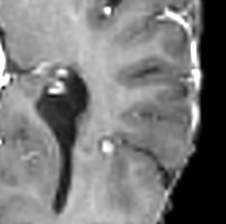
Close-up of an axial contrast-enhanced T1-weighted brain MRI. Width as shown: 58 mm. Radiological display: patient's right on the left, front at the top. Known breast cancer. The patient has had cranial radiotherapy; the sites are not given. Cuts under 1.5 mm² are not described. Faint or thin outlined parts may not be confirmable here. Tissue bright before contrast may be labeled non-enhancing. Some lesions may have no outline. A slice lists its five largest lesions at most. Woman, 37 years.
Findings: There is a metastasis in the left cerebral hemisphere, measuring 6 × 4 mm. It has a part labeled non-enhancing.
Impression: Metastasis in the left cerebral hemisphere.